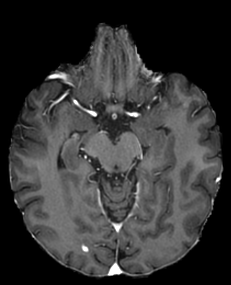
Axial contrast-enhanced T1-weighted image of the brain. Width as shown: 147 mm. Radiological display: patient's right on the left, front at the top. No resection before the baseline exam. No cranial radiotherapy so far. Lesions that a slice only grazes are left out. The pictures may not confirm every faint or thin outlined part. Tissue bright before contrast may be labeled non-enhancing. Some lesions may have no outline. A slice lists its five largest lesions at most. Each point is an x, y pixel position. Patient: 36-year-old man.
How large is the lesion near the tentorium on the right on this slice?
About 7 × 5 mm.
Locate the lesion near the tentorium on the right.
(84, 248).
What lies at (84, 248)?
Near the tentorium on the right there is a metastasis, 7 × 5 mm. It has a part labeled non-enhancing.